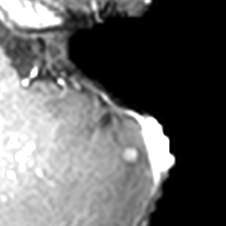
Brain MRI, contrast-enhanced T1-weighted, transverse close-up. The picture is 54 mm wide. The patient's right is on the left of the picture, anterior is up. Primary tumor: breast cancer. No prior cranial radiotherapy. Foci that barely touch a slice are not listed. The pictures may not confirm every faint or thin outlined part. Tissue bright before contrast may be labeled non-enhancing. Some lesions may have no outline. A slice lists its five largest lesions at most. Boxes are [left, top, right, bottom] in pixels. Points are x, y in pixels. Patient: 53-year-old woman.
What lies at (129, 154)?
An enhancing metastasis in the left cerebellar hemisphere measures 4 mm.
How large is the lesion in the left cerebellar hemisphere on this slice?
About 4 mm.